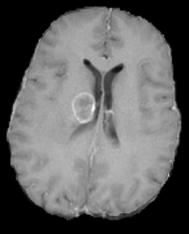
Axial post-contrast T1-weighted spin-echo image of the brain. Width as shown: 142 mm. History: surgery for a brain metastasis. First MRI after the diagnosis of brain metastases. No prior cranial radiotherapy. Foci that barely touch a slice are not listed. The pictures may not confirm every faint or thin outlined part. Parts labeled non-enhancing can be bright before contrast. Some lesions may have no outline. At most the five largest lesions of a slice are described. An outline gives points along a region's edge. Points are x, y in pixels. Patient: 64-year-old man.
There is a lesion in the right cerebral hemisphere, measuring 22 × 18 mm. Position: outline 82,93 91,94 94,97 94,118 88,122 81,122 76,117 75,108 73,107 75,97.